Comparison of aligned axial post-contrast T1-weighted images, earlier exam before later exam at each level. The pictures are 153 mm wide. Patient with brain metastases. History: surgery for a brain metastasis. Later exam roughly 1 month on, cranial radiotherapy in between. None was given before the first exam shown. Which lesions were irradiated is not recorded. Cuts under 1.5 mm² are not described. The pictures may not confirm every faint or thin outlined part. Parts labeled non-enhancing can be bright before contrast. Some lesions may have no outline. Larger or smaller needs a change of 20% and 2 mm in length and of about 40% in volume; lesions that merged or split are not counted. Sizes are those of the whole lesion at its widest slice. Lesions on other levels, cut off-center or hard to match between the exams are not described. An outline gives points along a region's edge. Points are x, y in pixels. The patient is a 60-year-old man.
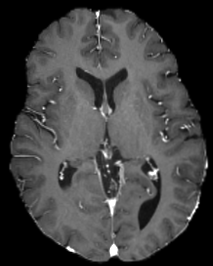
Level 1, earlier: no lesion outlined.
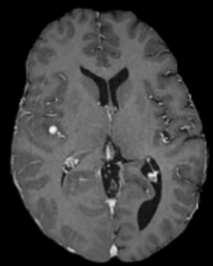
Level 1, later: the lesion in the right subinsular region was not there before and measures 7 mm, outline 51,126 59,127 55,134 48,133.
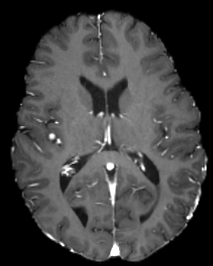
Level 2, earlier: lesion in the right cerebral hemisphere, 6 mm, outline 50,132 56,135 53,140 47,139.
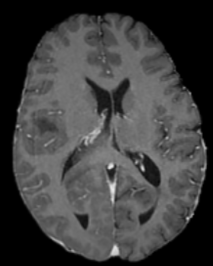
Level 2, later: the lesion in the right cerebral hemisphere has no outline now; it measured 6 mm.
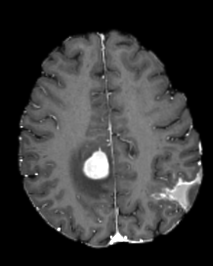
Level 3, earlier: lesion in the right cerebral hemisphere, 24 mm, outline 98,149 102,149 107,155 109,177 94,181 84,175 83,167 84,162 92,157; enhancing tissue at the cavity margin over the left parietal region, 34 mm, parts at outline 166,187 171,189 169,191 168,197 166,197 165,199 156,199 155,197 152,197 152,194 155,192 165,192 and outline 178,177 183,178 183,183 179,183 and outline 184,181 188,181 188,183 184,184.
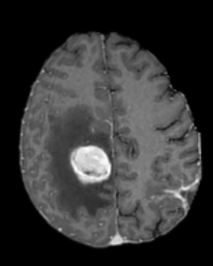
Level 3, later: the lesion in the right cerebral hemisphere is larger: 35 mm, previously 24 mm, outline 92,143 106,150 112,169 106,182 85,186 71,168 70,153 78,146; the enhancing tissue at the cavity margin over the left parietal region measures 37 mm, previously 34 mm (volume 1.7 to 2.4 mL), parts at outline 153,195 156,195 156,197 152,198 and outline 164,194 166,194 164,198 159,199 159,197 161,197 162,195 and outline 181,179 183,179 183,184 185,186 190,184 193,182 194,180 198,180 199,181 199,183 195,182 194,185 190,188 184,189 181,192 181,196 183,198 185,198 190,205 190,208 187,211 183,209 183,205 179,199 172,197 172,196 167,192 164,192 164,189 177,189 180,188 182,185.
Findings: Among the lesions described: one larger, one new and one no longer outlined.